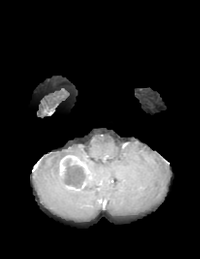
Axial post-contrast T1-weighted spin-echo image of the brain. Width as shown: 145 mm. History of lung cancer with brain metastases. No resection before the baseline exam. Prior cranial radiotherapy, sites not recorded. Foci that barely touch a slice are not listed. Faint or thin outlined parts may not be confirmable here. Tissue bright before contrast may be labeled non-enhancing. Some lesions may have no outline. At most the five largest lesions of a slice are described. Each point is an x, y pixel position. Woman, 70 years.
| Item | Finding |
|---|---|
| Lesion 1 | largely non-enhancing lesion in the right cerebellar hemisphere, 22 × 17 mm; (73, 179) |